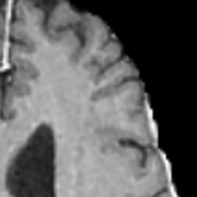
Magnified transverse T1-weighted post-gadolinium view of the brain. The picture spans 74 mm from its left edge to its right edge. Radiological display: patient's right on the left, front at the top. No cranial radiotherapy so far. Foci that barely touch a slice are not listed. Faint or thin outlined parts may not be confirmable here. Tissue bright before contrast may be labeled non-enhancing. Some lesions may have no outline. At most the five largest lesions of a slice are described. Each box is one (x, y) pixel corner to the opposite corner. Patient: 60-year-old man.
A thin, surface-based enhancing metastasis over the left frontal region measures 14 mm long and up to 3 mm thick. Position: box (145, 99) to (158, 136). Over the left frontoparietal region there is a plaque-like enhancing deposit, 15 mm long and up to 3 mm thick in the part shown. Location in the picture: box (164, 158) to (177, 196).